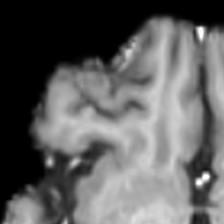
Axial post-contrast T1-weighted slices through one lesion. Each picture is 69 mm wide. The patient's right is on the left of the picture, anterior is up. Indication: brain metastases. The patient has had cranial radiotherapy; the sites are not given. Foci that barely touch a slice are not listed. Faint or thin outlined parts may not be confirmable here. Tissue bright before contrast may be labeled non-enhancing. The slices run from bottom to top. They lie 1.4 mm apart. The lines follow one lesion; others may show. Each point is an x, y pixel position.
Slice 1: the lesion has no outline here.
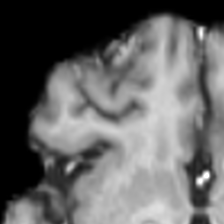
Slice 2: the lesion has no outline here.
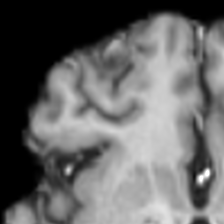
Slice 3: 6 × 4 mm, faint, (106, 104).
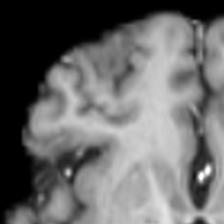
Slice 4: 9 × 8 mm, with a non-enhancing core, (105, 105).
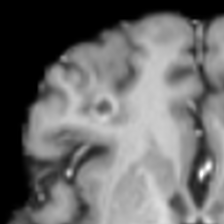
Slice 5: 10 × 10 mm, with a non-enhancing core, (103, 106).
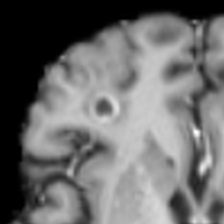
Slice 6: 10 × 10 mm, with a non-enhancing core, (103, 106).
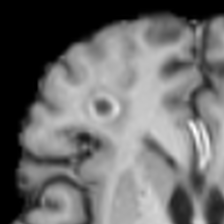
Slice 7: 10 × 9 mm, with a non-enhancing core, (103, 106).
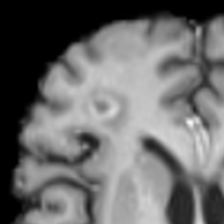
Slice 8: 8 × 7 mm, faint, (102, 108).
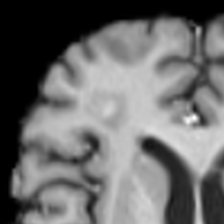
Slice 9: 5 × 5 mm, faint, (104, 108).
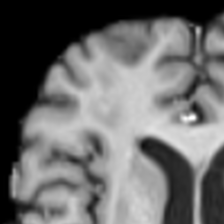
Slice 10: the lesion has no outline here.
The images show a metastasis in the right frontal lobe. Overall size: 10 × 10 mm axially, 11 mm craniocaudally; volume 0.45 mL. About 22% of the lesion does not enhance.